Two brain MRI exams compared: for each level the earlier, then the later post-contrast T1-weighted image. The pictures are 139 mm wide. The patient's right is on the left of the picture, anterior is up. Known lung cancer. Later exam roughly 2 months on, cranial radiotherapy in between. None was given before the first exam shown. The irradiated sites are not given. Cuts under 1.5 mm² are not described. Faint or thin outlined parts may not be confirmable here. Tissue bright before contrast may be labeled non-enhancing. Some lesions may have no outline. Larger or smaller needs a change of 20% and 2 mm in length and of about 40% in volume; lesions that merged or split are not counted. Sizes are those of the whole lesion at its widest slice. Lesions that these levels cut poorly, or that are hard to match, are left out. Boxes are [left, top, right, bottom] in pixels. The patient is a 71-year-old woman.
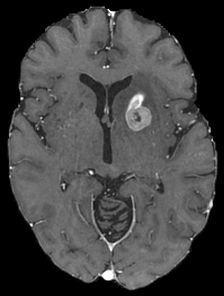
Level 1, earlier: lesion in the left deep gray matter, 26 mm, box [125, 92, 152, 132].
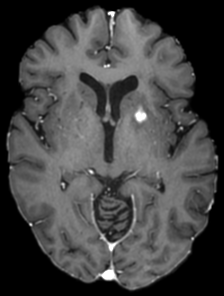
Level 1, later: the lesion in the left deep gray matter has shrunk from 26 to 13 mm, box [133, 104, 148, 124].
Outlined metastases on the whole exam: one earlier, one now. Their total volume went from 2.9 to 0.37 mL. Among the lesions described: one smaller.